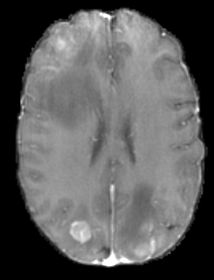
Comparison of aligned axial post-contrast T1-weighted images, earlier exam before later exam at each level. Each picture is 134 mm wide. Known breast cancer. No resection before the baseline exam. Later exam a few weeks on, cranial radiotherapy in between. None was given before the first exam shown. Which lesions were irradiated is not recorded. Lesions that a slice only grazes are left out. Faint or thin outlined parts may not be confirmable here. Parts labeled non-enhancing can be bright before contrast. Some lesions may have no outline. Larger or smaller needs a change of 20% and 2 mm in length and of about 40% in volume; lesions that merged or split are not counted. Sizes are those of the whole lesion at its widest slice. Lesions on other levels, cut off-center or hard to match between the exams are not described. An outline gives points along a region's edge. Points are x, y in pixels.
Level 1, earlier: lesion in the right parieto-occipital region, 17 mm, outline 76,220 87,221 87,223 93,230 93,236 86,243 82,244 72,239 71,237 70,226 71,223.
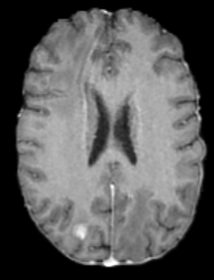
Level 1, later: the lesion in the right parieto-occipital region is smaller: 12 mm, previously 17 mm, outline 75,224 86,225 87,230 90,235 83,240 75,238 71,233 73,225.
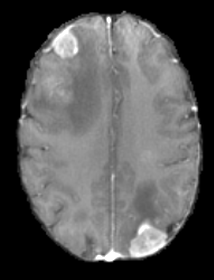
Level 2, earlier: lesion in the left parieto-occipital region, 27 mm, outline 147,218 152,225 168,235 166,246 145,258 135,259 129,255 129,246 131,239 138,233 139,225; lesion in the right frontal lobe, 22 mm, outline 68,27 78,39 79,50 78,54 72,59 60,59 51,48 51,42 61,30; lesion in the left frontoparietal region, 11 mm, faint, outline 142,150 153,151 153,158 151,159 151,162 148,160 147,162 140,161 140,151.
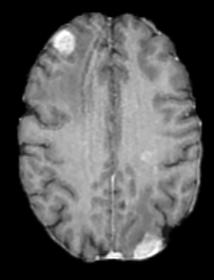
Level 2, later: the lesion in the left parieto-occipital region measures 24 mm against 27 mm before (volume 5.3 to 2.2 mL), outline 146,233 151,233 152,235 157,235 159,238 161,238 162,240 161,250 157,254 151,255 148,258 135,259 132,257 132,251 135,245 142,239 143,235; the lesion in the right frontal lobe measures 18 mm against 22 mm before (volume 3.3 to 1.8 mL), outline 66,28 76,37 76,48 71,56 63,56 54,46 54,36; the lesion in the left frontoparietal region measures 10 mm, previously 11 mm (volume 0.37 to 0.26 mL), outline 143,149 151,151 151,158 149,159 149,162 139,161 140,151 142,151.
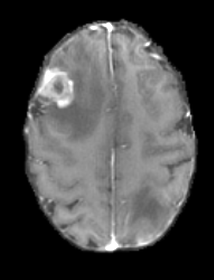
Level 3, earlier: lesion in the right frontal lobe, 29 mm, outline 52,67 68,72 73,82 73,100 63,109 37,93 46,68.
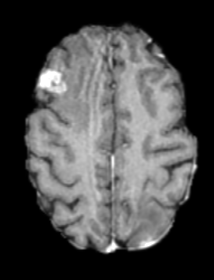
Level 3, later: the lesion in the right frontal lobe has a volume of 2.2 mL, previously 6.3 mL, outline 50,68 57,68 59,71 63,73 62,80 67,84 67,91 65,93 62,94 49,93 48,91 42,90 38,86 40,73.
Among the lesions described: one smaller.